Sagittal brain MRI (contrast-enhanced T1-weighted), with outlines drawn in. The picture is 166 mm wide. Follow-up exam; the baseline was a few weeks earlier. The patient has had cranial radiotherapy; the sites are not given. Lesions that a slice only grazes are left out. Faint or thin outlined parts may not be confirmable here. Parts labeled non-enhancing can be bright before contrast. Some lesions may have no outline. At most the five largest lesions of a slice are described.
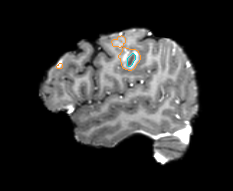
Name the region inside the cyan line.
The non-enhancing core, 9 × 5 mm.
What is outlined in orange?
In the right frontal lobe there is an enhancing lesion, 4 mm. There is an enhancing mass in the right frontoparietal region, measuring 25 × 16 mm in two parts. A non-enhancing core lies within it.